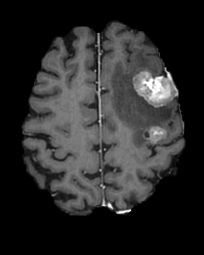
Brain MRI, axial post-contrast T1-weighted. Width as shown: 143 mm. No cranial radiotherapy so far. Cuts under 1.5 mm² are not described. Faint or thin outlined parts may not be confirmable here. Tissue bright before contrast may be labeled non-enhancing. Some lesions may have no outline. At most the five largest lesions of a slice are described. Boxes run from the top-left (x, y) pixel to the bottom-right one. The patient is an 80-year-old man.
{"lesions on this slice": 2, "lesion 1": "enhancing mass in the left frontal lobe, 34 × 30 mm; box (132, 67) to (179, 108)", "lesion 2": "metastasis in the left frontoparietal region, 18 × 13 mm, small non-enhancing parts; box (142, 125) to (167, 144)"}